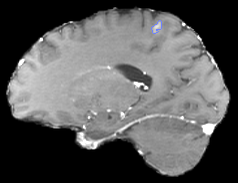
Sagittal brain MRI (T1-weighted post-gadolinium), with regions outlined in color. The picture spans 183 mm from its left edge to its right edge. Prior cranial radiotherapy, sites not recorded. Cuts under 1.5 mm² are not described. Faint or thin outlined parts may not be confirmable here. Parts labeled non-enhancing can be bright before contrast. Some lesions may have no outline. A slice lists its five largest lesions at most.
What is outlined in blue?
An enhancing lesion in the right parietal lobe measures 11 × 6 mm.